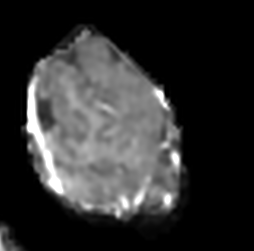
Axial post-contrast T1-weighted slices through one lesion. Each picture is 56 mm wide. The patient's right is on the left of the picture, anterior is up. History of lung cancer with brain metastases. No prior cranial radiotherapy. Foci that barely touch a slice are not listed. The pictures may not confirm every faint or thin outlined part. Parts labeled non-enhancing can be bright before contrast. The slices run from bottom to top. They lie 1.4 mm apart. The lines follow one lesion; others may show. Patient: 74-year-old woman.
Slice 1: the lesion has no outline here.
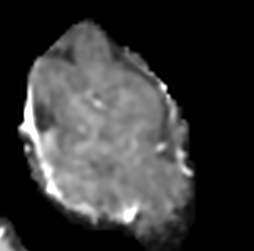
Slice 2: 2 mm.
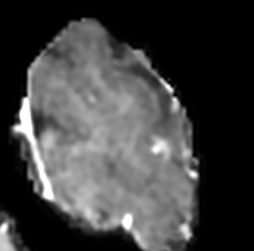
Slice 3: 6 × 5 mm.
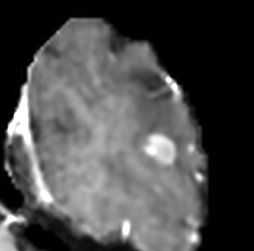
Slice 4: 8 × 6 mm.
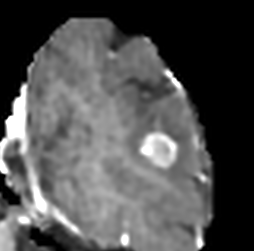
Slice 5: 9 × 8 mm.
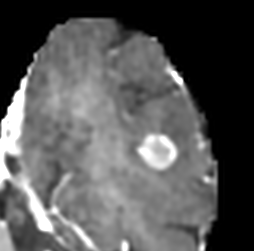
Slice 6: 9 × 9 mm, with a non-enhancing core.
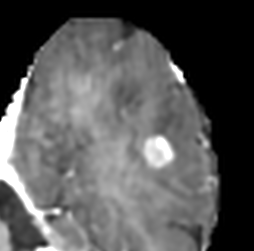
Slice 7: 9 × 8 mm.
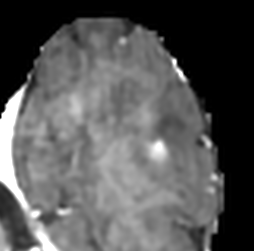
Slice 8: 7 × 6 mm.
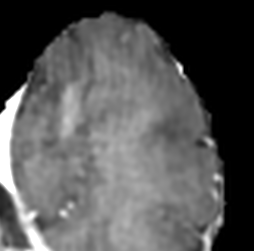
Slice 9: the lesion has no outline here.
- There is an enhancing metastasis in the left temporal lobe.
- It measures 9 × 9 mm in the axial plane and 10 mm in total height, with a volume of 0.35 mL.
- The non-enhancing core makes up 6% of its volume.